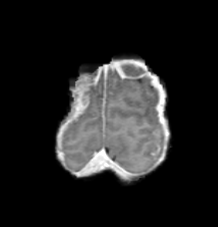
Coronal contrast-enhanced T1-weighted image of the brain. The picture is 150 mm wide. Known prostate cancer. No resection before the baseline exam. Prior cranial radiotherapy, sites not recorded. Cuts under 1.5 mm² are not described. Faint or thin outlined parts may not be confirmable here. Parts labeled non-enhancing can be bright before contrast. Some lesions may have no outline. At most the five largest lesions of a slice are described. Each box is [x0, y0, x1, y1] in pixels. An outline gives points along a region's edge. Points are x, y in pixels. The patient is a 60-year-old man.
Findings: Three metastases lie at this level. A sheet-like enhancing lesion, 91 mm from end to end in three parts, lies on both sides of the midline. Position: parts at outline 79,79 83,84 92,86 82,93 92,100 87,111 75,119 78,123 68,125 68,128 62,131 66,132 62,136 66,159 69,163 69,168 65,169 56,152 58,145 56,137 62,120 71,111 74,101 71,89 75,87 75,82 and outline 120,59 135,59 143,62 148,70 157,76 166,92 164,118 169,124 170,136 166,156 162,162 154,161 150,153 164,140 165,135 162,126 157,123 158,118 154,111 161,95 157,90 152,89 153,85 147,80 148,76 139,75 144,71 127,69 123,71 129,72 129,75 117,76 117,72 112,67 116,64 115,60 and box [122, 78, 129, 81]. An enhancing lesion, 10 × 2 mm, lies in the paramedian parieto-occipital region. Location in the picture: box [94, 76, 96, 90]. Over the left cerebellar hemisphere there is a plaque-like enhancing deposit, 4 mm. Location in the picture: box [123, 179, 129, 181].
Impression: Multiple brain metastases.